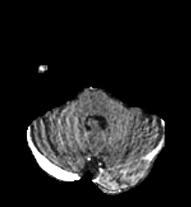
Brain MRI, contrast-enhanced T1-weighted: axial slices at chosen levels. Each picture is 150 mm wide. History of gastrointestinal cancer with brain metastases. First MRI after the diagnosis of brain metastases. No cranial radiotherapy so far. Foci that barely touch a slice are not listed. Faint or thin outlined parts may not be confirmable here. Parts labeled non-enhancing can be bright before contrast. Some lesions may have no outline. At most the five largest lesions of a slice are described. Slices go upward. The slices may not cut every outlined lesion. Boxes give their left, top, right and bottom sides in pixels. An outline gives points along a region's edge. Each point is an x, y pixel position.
Slice 1: No metastasis is outlined at this level.
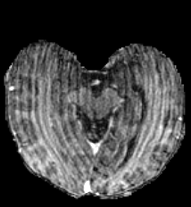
Slice 2: No metastasis recorded here.
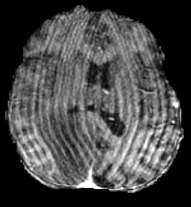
Slice 3: No lesion marked on this slice.
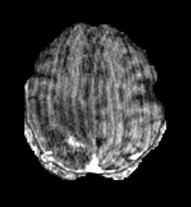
Slice 4: Enhancing tissue at the cavity margin in the right frontoparietal region, 13 mm long and up to 3 mm thick; surgical cavity in the right frontoparietal region, 18 × 10 mm.
Surgical cavity in the right frontoparietal region, 18 × 10 mm, with 0.41 mL of enhancing tissue at its margin.